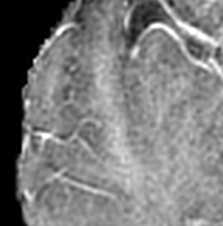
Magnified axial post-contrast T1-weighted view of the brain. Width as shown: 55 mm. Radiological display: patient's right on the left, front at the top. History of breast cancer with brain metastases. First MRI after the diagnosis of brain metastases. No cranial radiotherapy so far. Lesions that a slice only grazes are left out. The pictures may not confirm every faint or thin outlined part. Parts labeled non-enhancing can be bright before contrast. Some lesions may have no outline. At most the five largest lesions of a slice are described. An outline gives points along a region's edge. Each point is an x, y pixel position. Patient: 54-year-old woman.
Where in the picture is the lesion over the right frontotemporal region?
Outline (65, 22) (72, 22) (73, 27) (67, 33) (62, 35) (49, 48) (47, 53) (37, 61) (36, 58) (42, 47) (42, 45) (52, 35) (53, 32) (55, 30) (57, 30).
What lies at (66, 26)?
A thin, surface-based enhancing metastasis over the right frontotemporal region measures 13 mm long and up to 2 mm thick.